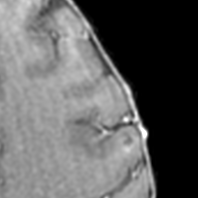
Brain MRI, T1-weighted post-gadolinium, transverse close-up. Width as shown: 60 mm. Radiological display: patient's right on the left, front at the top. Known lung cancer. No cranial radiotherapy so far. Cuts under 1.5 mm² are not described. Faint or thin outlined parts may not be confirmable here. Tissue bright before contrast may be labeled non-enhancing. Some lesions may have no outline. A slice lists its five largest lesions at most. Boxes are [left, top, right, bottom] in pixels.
There is a faint lesion in the left frontal lobe, measuring 6 × 5 mm. Position: box [122, 137, 140, 154].